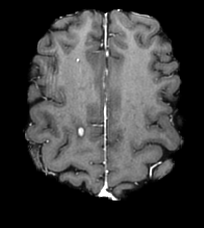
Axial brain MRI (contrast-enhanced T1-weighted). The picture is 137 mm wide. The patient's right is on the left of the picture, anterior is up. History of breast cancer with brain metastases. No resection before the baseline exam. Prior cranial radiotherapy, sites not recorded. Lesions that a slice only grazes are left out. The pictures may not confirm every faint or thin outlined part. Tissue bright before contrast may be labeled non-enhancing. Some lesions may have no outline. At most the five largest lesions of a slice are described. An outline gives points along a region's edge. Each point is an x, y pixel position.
- There is an enhancing lesion in the right frontal lobe, measuring 7 × 5 mm. In the picture: outline 79,127 83,127 84,129 84,135 82,137 78,136.